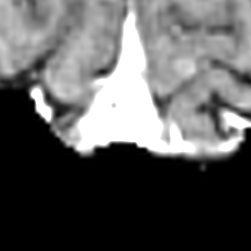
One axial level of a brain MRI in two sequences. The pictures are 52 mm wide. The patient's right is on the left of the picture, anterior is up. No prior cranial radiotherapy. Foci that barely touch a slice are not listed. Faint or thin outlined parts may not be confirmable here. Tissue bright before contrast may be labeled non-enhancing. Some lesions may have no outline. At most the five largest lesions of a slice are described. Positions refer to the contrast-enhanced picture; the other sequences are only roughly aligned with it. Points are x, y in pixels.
Contrast-enhanced T1-weighted image.
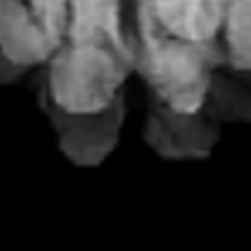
T2 FLAIR image.
- An enhancing lesion in the left frontoparietal region measures 5 × 5 mm. Position: (185, 67).